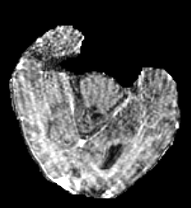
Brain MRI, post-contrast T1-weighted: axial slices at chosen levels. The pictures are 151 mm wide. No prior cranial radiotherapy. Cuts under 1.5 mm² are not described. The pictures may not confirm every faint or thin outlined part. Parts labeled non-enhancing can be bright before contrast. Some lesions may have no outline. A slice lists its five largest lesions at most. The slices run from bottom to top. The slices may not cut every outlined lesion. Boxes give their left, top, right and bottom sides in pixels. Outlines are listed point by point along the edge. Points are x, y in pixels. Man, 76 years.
Slice 1: No lesion marked on this slice.
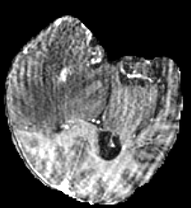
Slice 2: Surgical cavity in the right cerebral hemisphere, 11 × 8 mm.
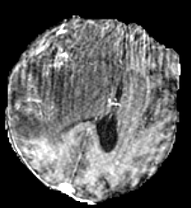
Slice 3: Surgical cavity in the right cerebral hemisphere, 33 × 20 mm.
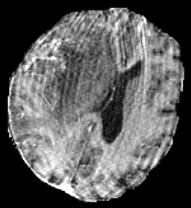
Slice 4: Surgical cavity in the right cerebral hemisphere, 20 × 12 mm.
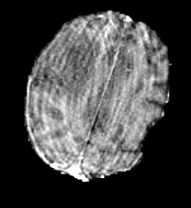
Slice 5: No metastasis is outlined at this level.
No metastasis is outlined on this exam. Surgical cavity in the right cerebral hemisphere, 42 × 33 mm, with no outlined tumor touching it.